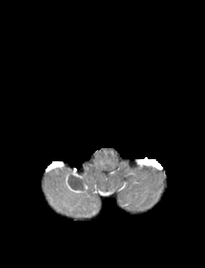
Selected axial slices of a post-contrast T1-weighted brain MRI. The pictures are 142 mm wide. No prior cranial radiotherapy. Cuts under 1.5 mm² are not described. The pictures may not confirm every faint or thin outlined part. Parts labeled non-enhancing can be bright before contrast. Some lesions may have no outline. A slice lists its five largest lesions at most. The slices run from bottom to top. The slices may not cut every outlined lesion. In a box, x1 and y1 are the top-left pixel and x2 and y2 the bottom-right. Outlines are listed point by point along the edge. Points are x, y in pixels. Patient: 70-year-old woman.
Slice 1: Ring-enhancing metastasis in the right cerebellar hemisphere, 19 × 13 mm, box x1=65 y1=173 x2=89 y2=194.
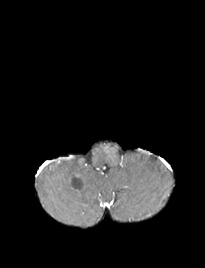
Slice 2: Largely non-enhancing lesion in the right cerebellar hemisphere, 16 × 10 mm, box x1=68 y1=171 x2=85 y2=193.
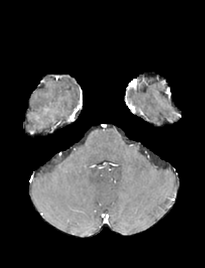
Slice 3: No lesion marked on this slice.
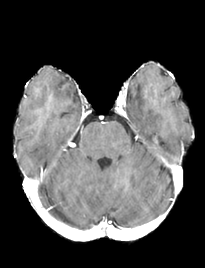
Slice 4: No lesion marked on this slice.
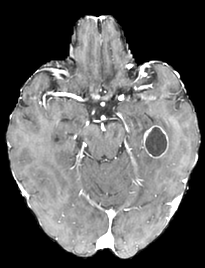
Slice 5: Ring-enhancing metastasis in the left temporal lobe, 24 × 19 mm, box x1=142 y1=125 x2=169 y2=159.
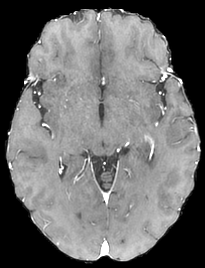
Slice 6: Enhancing nodule in the right occipital lobe, 2 mm, box x1=56 y1=243 x2=59 y2=245.
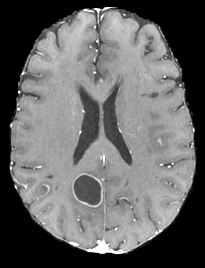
Slice 7: Ring-enhancing metastasis in the right parietal lobe, 28 × 22 mm, box x1=71 y1=172 x2=105 y2=208.
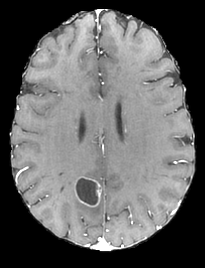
Slice 8: Largely non-enhancing lesion in the right parietal lobe, 25 × 20 mm, box x1=72 y1=175 x2=102 y2=208.
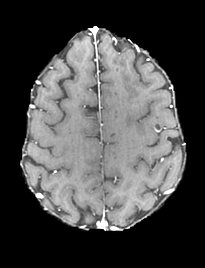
Slice 9: Poorly enhancing lesion in the left frontal lobe, 7 × 6 mm, box x1=115 y1=65 x2=124 y2=73; poorly enhancing lesion in the left frontal lobe, 8 × 6 mm, box x1=153 y1=122 x2=162 y2=133.
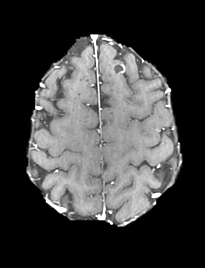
Slice 10: Poorly enhancing lesion in the left frontal lobe, 11 × 9 mm, box x1=112 y1=63 x2=126 y2=75; poorly enhancing lesion in the left frontal lobe, 4 mm, box x1=156 y1=128 x2=161 y2=132.
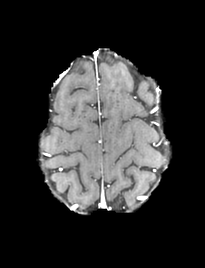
Slice 11: No metastasis is outlined at this level.
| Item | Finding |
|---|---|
| Metastases | 6, total 14 mL |
| Largest by volume | 28 × 22 mm in the right parietal lobe |
| Compartments | 5 supratentorial, 1 infratentorial |